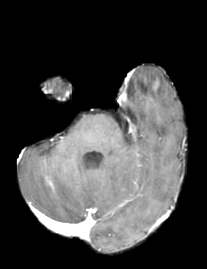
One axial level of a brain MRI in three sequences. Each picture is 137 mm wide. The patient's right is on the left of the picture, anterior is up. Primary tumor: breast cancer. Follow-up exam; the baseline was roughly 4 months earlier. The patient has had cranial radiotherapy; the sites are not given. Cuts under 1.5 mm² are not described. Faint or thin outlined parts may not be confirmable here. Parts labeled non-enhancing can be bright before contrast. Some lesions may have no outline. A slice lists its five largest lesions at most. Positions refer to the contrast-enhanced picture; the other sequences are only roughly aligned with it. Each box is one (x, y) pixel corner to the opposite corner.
Post-contrast T1-weighted image.
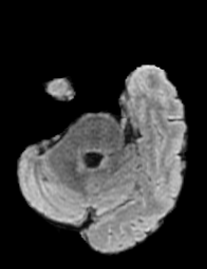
T2 FLAIR image.
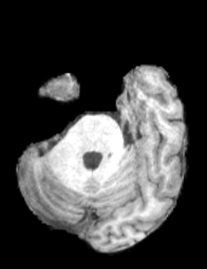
Unenhanced T1-weighted image.
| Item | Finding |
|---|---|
| Lesion 1 | enhancing metastasis in the right cerebellar hemisphere, 12 × 5 mm, edema 7 × 3 mm beside it; box (45, 176) to (54, 192) |